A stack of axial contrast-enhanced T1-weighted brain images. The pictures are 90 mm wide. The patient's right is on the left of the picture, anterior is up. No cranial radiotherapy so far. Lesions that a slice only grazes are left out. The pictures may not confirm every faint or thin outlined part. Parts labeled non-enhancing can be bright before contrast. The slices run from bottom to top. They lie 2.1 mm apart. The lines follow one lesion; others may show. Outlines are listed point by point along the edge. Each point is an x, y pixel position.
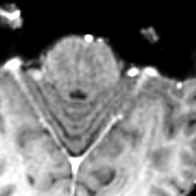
Slice 1: the lesion has no outline here.
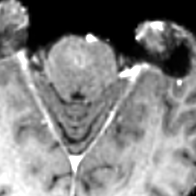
Slice 2: 8 × 7 mm, faint, outline 79,51 84,51 90,57 90,60 86,63 85,67 81,67 79,63 76,63 74,61 76,52.
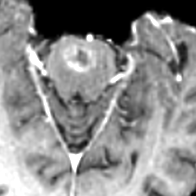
Slice 3: 18 × 14 mm, with a non-enhancing core, outline 72,43 96,51 99,64 86,76 70,70 60,55.
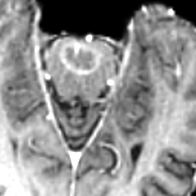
Slice 4: 20 × 15 mm, with a non-enhancing core, outline 70,41 90,45 101,53 101,64 90,75 77,75 67,70 61,61 59,52.
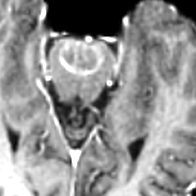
Slice 5: 21 × 16 mm, with a non-enhancing core, outline 68,39 94,45 102,52 102,65 94,75 71,75 61,65 59,51.
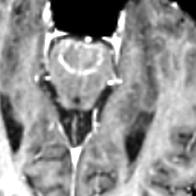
Slice 6: 21 × 19 mm, with a non-enhancing core, outline 67,39 96,45 102,50 101,66 94,75 71,75 61,65 59,51.
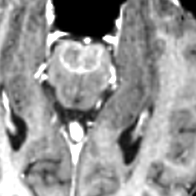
Slice 7: 20 × 17 mm, with a non-enhancing core, outline 66,41 96,45 102,50 101,66 89,75 68,72 59,60.
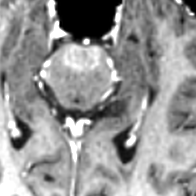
Slice 8: 18 × 14 mm, outline 72,44 82,48 96,46 101,58 94,70 77,72 64,65 64,52.
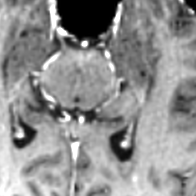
Slice 9: 10 × 8 mm, outline 72,52 82,52 85,55 87,52 91,52 92,58 84,66 79,67 76,65 76,62 71,55.
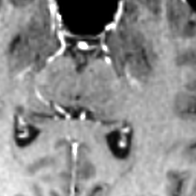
Slice 10: the lesion has no outline here.
The images show a centrally non-enhancing metastasis in the brainstem. It measures 21 × 19 mm in the axial plane and 18 mm in total height, with a volume of 2.9 mL. About 36% of the lesion does not enhance.